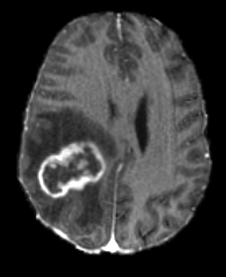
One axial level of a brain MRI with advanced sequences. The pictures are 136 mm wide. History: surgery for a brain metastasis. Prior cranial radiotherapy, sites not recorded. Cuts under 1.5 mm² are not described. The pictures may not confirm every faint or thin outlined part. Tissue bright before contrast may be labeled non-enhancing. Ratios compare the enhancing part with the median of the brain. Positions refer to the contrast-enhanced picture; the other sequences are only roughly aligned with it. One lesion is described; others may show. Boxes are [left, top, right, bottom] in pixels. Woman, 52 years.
Post-contrast T1-weighted image.
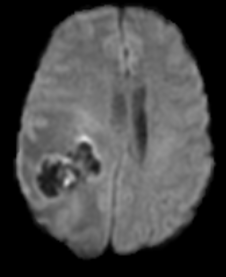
Diffusion-weighted image.
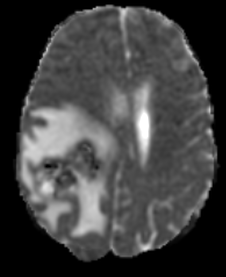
ADC map.
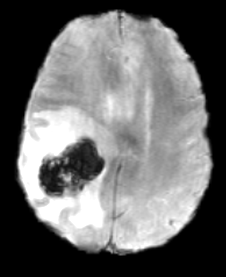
Susceptibility-weighted image.
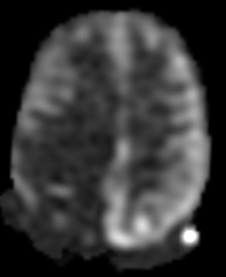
Arterial spin labeling perfusion image.
Findings: A ring-enhancing metastasis in the right cerebral hemisphere measures 44 × 30 mm. It enhances as a rim around a non-enhancing center. Position: box [38, 141, 106, 199].